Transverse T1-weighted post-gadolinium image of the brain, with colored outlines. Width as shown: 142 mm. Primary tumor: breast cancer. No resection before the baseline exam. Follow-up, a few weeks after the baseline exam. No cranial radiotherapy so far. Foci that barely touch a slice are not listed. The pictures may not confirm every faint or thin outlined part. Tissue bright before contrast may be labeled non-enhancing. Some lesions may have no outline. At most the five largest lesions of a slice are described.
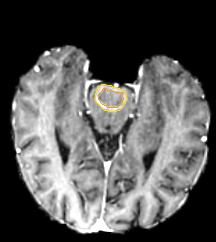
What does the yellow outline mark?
A ring-enhancing metastasis in the brainstem measures 20 × 19 mm. A rim of enhancement surrounds a non-enhancing core.
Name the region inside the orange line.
The non-enhancing core, 16 × 12 mm.